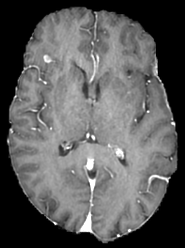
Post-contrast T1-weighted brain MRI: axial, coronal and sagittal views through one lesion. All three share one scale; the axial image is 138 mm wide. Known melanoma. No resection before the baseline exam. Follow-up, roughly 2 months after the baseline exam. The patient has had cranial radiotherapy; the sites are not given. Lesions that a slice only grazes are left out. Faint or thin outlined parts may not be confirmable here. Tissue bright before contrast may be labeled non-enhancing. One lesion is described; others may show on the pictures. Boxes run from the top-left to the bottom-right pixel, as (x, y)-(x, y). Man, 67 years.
Axial: 9 × 7 mm, box (42, 53)-(53, 64).
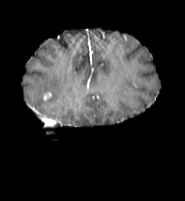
Coronal: 9 × 7 mm, box (42, 91)-(53, 101).
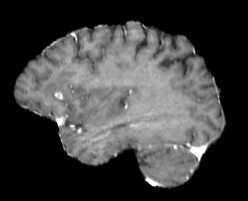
Sagittal: 9 × 7 mm, box (54, 91)-(64, 101).
{"lesion": "enhancing metastasis in the right frontal lobe", "size": "9 × 7 mm axial, 7 mm high, 0.21 mL", "part labeled non-enhancing": "21%"}